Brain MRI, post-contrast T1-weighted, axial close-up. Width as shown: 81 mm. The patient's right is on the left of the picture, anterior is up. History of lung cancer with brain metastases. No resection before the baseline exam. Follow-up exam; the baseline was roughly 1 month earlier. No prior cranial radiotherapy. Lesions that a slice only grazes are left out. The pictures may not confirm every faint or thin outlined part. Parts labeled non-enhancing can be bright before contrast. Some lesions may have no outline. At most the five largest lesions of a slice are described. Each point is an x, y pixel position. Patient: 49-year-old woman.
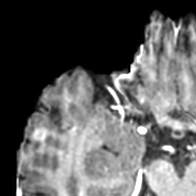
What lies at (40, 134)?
In the right temporal lobe there is an enhancing metastasis, 7 × 6 mm.